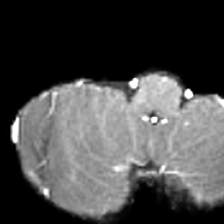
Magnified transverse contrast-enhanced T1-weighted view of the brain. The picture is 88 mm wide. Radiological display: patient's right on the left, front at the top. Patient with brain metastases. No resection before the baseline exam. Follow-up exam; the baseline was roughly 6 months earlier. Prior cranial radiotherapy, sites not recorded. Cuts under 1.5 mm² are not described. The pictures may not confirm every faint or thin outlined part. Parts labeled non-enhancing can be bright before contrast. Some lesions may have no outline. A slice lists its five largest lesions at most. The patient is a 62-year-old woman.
- A metastatic lesion, 6 × 3 mm, lies in the right medial cerebellum.